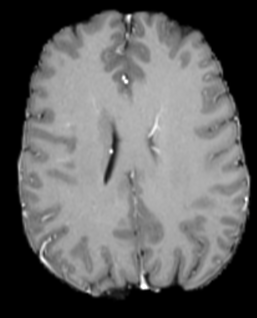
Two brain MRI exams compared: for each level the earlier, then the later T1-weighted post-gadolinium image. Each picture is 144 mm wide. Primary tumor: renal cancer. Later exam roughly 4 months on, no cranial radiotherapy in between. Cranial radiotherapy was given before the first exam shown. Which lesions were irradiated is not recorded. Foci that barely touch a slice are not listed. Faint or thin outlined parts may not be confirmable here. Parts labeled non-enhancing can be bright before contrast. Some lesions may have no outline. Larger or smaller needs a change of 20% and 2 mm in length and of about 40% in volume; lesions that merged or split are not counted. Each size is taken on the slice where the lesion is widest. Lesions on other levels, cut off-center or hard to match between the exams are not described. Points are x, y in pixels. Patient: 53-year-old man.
Level 1, earlier: lesion in the right frontal lobe, 3 mm, faint, (68, 125).
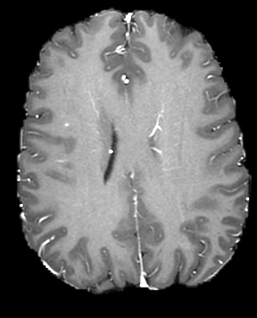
Level 1, later: the lesion in the right frontal lobe measures 3 mm against 3 mm before (volume 0.01 to 0.01 mL), (67, 124).
Findings: Outlined metastases on the whole exam: one earlier, one now. Their volume is 0.01 mL, previously 0.01 mL.